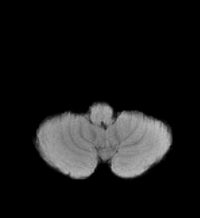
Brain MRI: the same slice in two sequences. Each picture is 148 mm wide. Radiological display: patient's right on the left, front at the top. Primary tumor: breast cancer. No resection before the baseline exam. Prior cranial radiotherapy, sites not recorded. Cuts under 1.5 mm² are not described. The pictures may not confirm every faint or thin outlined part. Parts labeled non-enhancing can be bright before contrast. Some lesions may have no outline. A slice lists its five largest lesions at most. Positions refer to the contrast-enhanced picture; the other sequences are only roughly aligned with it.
T2 FLAIR image.
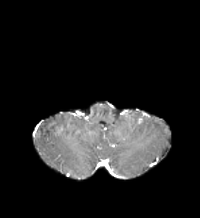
Post-contrast T1-weighted image.
- An enhancing nodule, 5 × 4 mm, lies in the left cerebellar hemisphere. There is no edema around it at this level.